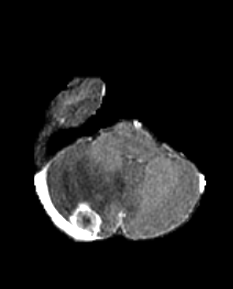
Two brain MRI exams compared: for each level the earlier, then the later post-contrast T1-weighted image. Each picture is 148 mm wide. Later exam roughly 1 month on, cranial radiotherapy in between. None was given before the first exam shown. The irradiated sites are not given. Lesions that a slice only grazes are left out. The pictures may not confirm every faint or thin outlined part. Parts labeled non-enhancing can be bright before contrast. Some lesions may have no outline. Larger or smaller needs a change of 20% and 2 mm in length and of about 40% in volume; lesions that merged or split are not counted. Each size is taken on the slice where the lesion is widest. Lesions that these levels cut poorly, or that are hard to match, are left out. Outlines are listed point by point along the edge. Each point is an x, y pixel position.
Level 1, earlier: lesion in the right cerebellar hemisphere, 26 mm, outline (82, 201) (87, 202) (102, 218) (100, 231) (95, 236) (88, 236) (79, 229) (72, 228) (70, 225) (69, 217) (71, 213) (77, 204).
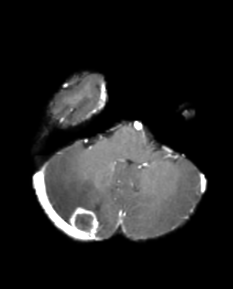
Level 1, later: the lesion in the right cerebellar hemisphere measures 21 mm, previously 26 mm (volume 3.9 to 3.0 mL), outline (76, 207) (92, 210) (97, 217) (97, 231) (93, 236) (80, 235) (69, 224) (69, 215) (75, 211).
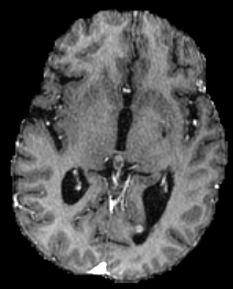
Level 2, earlier: lesion in the left occipital lobe, 6 mm, outline (136, 225) (142, 225) (144, 231) (135, 232).
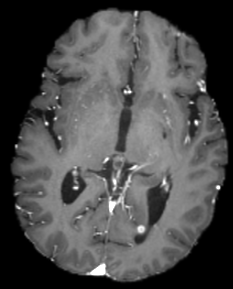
Level 2, later: the lesion in the left occipital lobe measures 7 mm, previously 6 mm (volume 0.10 to 0.12 mL), outline (138, 225) (145, 225) (145, 232) (140, 235) (135, 231) (135, 226).
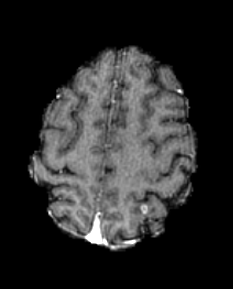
Level 3, earlier: lesion in the left parietal lobe, 7 mm, outline (141, 203) (149, 205) (147, 215) (141, 212).
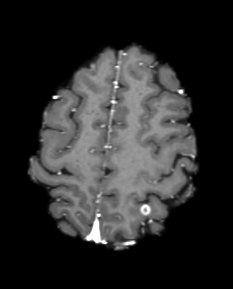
Level 3, later: the lesion in the left parietal lobe measures 8 mm, previously 7 mm (volume 0.12 to 0.23 mL), outline (141, 203) (150, 203) (149, 216) (140, 214).
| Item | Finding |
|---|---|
| Lesions described | 3 |